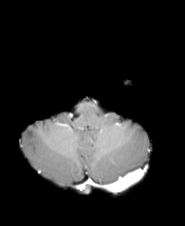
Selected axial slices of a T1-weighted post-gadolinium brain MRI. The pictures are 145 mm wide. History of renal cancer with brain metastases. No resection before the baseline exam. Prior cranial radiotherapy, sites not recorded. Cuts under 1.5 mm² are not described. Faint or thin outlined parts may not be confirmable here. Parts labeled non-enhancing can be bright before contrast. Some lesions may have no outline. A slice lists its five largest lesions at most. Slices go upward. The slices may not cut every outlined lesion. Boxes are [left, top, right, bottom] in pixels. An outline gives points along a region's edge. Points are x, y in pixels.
Slice 1: No metastasis recorded here.
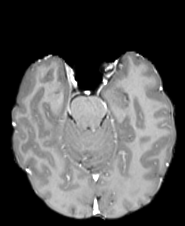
Slice 2: No metastasis is outlined at this level.
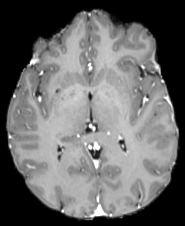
Slice 3: No metastasis is outlined at this level.
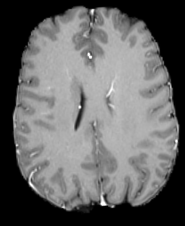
Slice 4: Lesion in the right frontal lobe, 3 mm, box [47, 86, 51, 90].
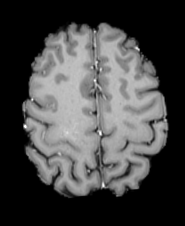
Slice 5: No metastasis is outlined at this level.
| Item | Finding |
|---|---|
| Metastasis | single, 3 mm in the right frontal lobe, 0.01 mL |